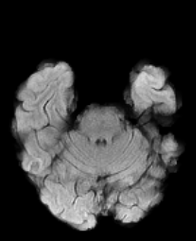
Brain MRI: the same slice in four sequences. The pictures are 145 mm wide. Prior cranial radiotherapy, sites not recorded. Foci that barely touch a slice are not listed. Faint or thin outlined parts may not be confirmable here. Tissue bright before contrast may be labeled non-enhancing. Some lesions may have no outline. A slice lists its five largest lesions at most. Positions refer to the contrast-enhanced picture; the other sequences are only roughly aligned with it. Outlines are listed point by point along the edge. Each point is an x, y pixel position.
T2 FLAIR image.
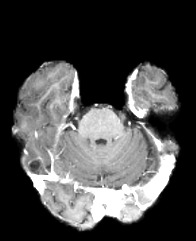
Contrast-enhanced T1-weighted image.
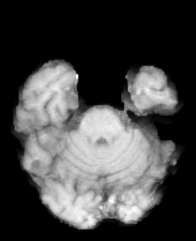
Pre-contrast T1-weighted image.
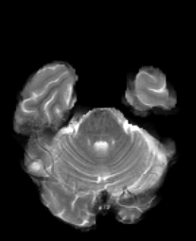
T2-weighted image.
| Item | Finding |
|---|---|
| Cavity | in the right temporal lobe, 11 × 8 mm; outline (38, 159) (41, 159) (42, 162) (41, 167) (40, 167) (38, 170) (32, 171) (32, 169) (29, 167) (29, 164) (32, 161) (36, 161) |
| Lesion 1 | enhancing tissue at the cavity margin in the right temporal lobe, 12 × 5 mm in two parts; parts at outline (29, 161) (32, 161) (31, 164) (28, 164) and outline (38, 157) (41, 157) (44, 160) (44, 163) (41, 162) (41, 160) (40, 159) (39, 159) (38, 161) (35, 161) (35, 159) |